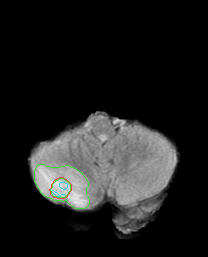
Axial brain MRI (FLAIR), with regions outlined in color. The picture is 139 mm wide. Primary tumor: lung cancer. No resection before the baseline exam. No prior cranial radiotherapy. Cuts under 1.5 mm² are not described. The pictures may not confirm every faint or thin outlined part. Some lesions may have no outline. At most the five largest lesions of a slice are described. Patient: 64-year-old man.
Red: tumor; cyan: non-enhancing core; green: edema.
{"lesion 1": "lesion in the right cerebellar hemisphere, 15 × 14 mm, edema 43 × 28 mm"}